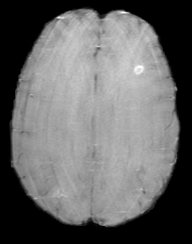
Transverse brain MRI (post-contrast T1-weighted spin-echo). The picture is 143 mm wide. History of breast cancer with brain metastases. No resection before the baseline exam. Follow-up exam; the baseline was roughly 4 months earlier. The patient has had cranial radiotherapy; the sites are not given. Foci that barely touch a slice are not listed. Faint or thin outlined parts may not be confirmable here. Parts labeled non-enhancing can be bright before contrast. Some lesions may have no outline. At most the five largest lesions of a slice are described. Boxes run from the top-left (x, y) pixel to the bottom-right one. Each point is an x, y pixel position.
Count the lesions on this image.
One: 10 × 9 mm in the left frontal lobe.
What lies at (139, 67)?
There is an enhancing metastasis in the left frontal lobe, measuring 10 × 9 mm. Its center does not enhance.